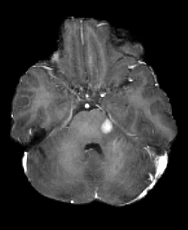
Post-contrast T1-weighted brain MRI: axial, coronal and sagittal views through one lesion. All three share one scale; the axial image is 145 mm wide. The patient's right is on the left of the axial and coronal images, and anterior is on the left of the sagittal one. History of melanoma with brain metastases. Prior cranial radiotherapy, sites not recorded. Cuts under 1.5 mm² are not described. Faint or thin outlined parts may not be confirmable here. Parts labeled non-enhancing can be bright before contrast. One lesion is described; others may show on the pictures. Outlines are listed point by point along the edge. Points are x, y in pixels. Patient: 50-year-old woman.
Axial: 12 × 10 mm, outline 106,119 112,122 112,131 106,134 100,129 102,122.
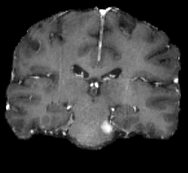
Coronal: 11 × 9 mm, outline 106,120 112,126 112,132 110,134 106,134 102,132 102,130 100,128 102,122.
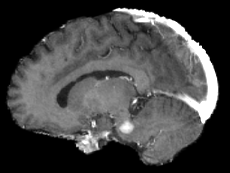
Sagittal: 12 × 10 mm, outline 124,121 130,121 134,126 133,131 129,134 124,134 119,129.
There is a metastasis in the left side of the brainstem. It measures 12 × 10 mm in the axial plane and 10 mm in total height, with a volume of 0.50 mL.